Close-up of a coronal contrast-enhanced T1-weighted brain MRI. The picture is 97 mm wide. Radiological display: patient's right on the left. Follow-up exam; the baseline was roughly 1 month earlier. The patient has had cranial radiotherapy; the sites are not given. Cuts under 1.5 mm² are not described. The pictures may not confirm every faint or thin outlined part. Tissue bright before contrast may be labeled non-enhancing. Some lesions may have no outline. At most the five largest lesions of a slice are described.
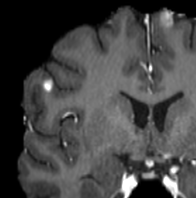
There is an enhancing lesion in the right frontal lobe, measuring 7 × 6 mm. An enhancing nodule, 9 × 7 mm, lies in the left frontal lobe.